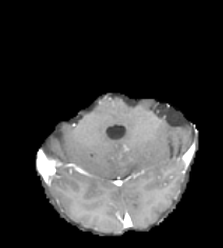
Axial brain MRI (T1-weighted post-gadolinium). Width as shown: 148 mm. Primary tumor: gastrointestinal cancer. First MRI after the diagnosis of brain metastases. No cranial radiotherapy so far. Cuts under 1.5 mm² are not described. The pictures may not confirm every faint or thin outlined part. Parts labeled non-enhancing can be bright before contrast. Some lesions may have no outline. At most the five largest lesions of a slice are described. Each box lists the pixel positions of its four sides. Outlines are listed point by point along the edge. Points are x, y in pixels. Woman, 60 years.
Findings: A faint lesion, 3 mm, lies in the cerebellum near the midline. Location in the picture: box left=110, top=156, right=114, bottom=159. In the cerebellum near the midline there is a lesion, 4 mm. It barely stands out from the surrounding brain here. Location in the picture: box left=119, top=152, right=121, bottom=158. In the left medial cerebellum there is a poorly enhancing lesion, 6 × 4 mm. Position: outline (124, 144) (130, 149) (129, 152) (124, 152) (124, 148) (123, 147).
Impression: Multiple brain metastases.